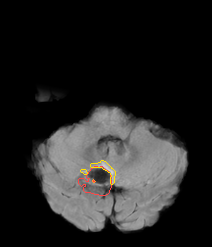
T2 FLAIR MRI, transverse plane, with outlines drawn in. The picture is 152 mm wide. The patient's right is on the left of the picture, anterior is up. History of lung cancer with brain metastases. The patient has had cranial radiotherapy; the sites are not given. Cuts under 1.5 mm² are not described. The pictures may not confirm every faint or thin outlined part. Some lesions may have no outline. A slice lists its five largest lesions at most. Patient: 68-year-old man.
Orange: tumor; red: surgical cavity; yellow: FLAIR-bright signal (edema or treatment change).
{"cavity": "in the right cerebellar hemisphere, 24 × 20 mm, edema 21 × 10 mm", "lesion 1": "outlined tumor tissue in the right cerebellar hemisphere, 2 mm"}